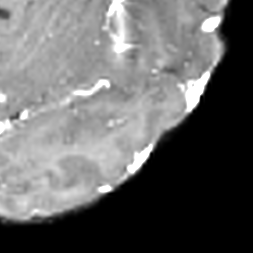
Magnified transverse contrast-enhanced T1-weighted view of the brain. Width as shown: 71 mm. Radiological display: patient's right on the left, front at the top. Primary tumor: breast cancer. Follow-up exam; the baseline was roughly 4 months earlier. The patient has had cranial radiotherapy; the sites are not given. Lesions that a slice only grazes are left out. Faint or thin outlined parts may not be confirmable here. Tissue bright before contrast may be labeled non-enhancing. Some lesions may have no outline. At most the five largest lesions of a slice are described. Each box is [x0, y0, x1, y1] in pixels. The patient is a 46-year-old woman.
Findings: A faint lesion, 3 mm, lies near the tentorium on the left. Position: box [157, 59, 167, 69].
Impression: Faint lesion near the tentorium on the left.